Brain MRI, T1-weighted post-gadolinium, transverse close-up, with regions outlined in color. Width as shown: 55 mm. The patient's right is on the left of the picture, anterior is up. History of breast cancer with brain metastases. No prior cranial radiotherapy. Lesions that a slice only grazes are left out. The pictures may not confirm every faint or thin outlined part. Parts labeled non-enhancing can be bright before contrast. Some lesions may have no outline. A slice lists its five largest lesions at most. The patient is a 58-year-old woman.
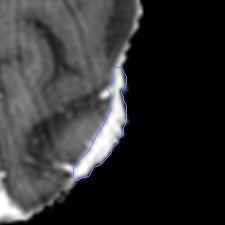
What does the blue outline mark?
Over the left frontoparietal region there is a sheet-like enhancing lesion, 29 mm long and up to 5 mm thick.